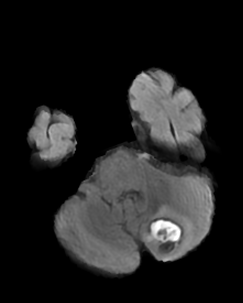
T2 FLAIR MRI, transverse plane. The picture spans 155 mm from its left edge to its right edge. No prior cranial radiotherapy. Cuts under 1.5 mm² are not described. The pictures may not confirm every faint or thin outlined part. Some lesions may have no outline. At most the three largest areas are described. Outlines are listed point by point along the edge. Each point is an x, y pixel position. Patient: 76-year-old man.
A lesion of 24 × 19 mm in the left cerebellar hemisphere has surrounding bright signal, in keeping with edema, over 33 × 23 mm. Extent of the bright signal: outline (161, 207) (169, 207) (174, 212) (177, 212) (184, 217) (188, 218) (193, 225) (193, 237) (189, 247) (182, 254) (173, 258) (170, 258) (168, 253) (177, 248) (182, 242) (185, 236) (185, 227) (167, 218) (165, 215) (163, 219) (161, 218) (155, 219) (155, 215).